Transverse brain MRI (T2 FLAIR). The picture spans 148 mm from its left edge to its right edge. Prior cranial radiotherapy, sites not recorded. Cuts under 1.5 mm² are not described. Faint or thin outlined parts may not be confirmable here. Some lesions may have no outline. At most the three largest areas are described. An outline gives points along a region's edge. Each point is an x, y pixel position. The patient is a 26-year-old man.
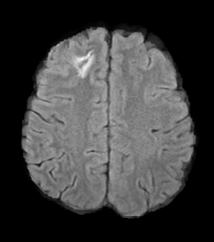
Findings: The surgical cavity in the right frontal lobe is bordered by 18 × 14 mm of bright signal, edema or treatment change. Extent of the bright signal: outline (88, 53) (90, 53) (88, 55) (89, 57) (93, 54) (95, 56) (95, 60) (92, 65) (90, 66) (86, 76) (84, 78) (81, 78) (81, 74) (76, 66) (74, 65) (73, 60) (75, 57) (79, 57) (78, 59) (80, 60) (82, 56) (85, 56), with a gap at outline (83, 60) (89, 60) (88, 65) (84, 66) (83, 69) (80, 69) (78, 64) (81, 63).
Impression: Perilesional edema or treatment change.